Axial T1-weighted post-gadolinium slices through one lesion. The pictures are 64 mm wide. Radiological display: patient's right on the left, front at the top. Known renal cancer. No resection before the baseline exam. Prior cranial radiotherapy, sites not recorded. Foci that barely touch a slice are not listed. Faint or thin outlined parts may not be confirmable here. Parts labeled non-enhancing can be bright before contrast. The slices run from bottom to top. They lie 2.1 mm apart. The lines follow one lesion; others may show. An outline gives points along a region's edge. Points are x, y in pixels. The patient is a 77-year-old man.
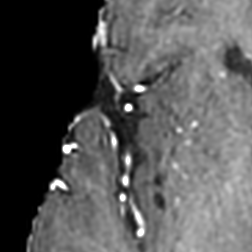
Slice 1: the lesion has no outline here.
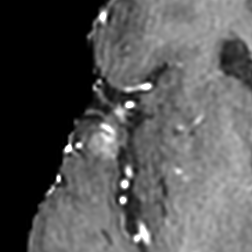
Slice 2: 8 × 8 mm, outline 99,130 118,136 118,153 111,160 94,154 88,148 90,139.
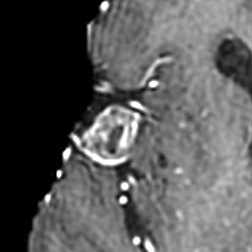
Slice 3: 17 × 14 mm, with a non-enhancing core, outline 109,103 139,112 136,142 117,169 101,168 81,147 93,119.
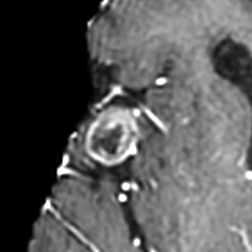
Slice 4: 16 × 13 mm, with a non-enhancing core, outline 108,107 131,110 140,124 132,153 114,169 90,159 85,151 88,124.
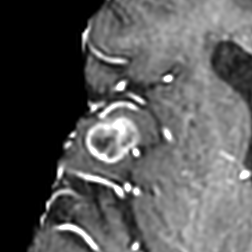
Slice 5: 14 × 12 mm, with a non-enhancing core, outline 106,115 128,115 140,132 139,144 115,163 95,160 85,145 89,128.
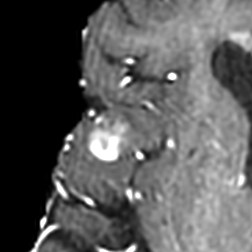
Slice 6: 12 × 10 mm, outline 116,120 129,125 129,145 115,162 104,163 88,151 87,138 96,127 110,126.
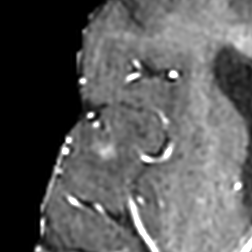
Slice 7: 6 × 5 mm, outline 97,140 115,144 115,154 110,159 103,160 94,149.
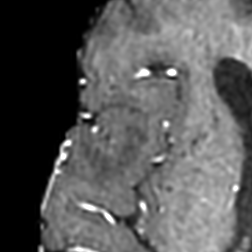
Slice 8: the lesion has no outline here.
There is an enhancing lesion in the right frontotemporal region. Overall size: 17 × 14 mm axially, 13 mm craniocaudally; volume 1.2 mL. About 17% of the lesion does not enhance.